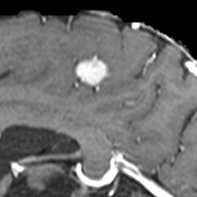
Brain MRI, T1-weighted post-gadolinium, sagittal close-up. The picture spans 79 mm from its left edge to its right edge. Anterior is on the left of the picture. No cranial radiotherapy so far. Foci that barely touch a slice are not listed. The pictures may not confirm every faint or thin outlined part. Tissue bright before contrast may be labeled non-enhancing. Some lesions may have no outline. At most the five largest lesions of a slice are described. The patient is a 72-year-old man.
- An enhancing metastasis, 14 × 12 mm, lies in the left frontoparietal region.